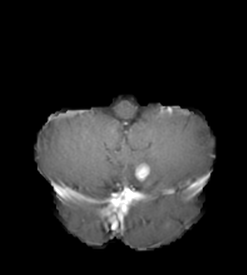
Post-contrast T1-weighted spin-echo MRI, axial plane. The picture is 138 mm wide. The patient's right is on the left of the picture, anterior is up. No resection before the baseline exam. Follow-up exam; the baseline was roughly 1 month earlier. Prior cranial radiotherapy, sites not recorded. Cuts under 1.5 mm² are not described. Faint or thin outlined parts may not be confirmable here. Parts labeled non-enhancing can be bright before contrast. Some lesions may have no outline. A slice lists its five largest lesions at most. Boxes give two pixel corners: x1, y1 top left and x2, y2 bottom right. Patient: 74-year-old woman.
In the left cerebellar hemisphere there is an enhancing metastasis, 11 × 9 mm. Position: box x1=133 y1=161 x2=149 y2=178.